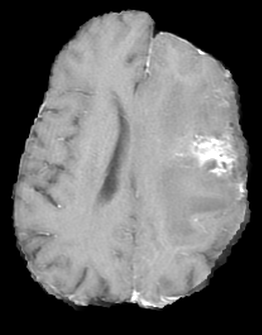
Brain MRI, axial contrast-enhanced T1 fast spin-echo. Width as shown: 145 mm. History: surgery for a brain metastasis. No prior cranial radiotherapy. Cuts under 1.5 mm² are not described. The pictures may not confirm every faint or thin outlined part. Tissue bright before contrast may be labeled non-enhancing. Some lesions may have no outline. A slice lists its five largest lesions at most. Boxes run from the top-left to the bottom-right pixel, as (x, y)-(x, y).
A resection cavity of 29 × 20 mm lies in the left frontal lobe. Position: box (188, 136)-(238, 177). In the left frontal lobe there is enhancing tissue at the cavity margin, 3 mm. In the picture: box (200, 159)-(205, 164). Enhancing tissue at the cavity margin in the left frontal lobe measures 2 mm. Position: box (225, 145)-(229, 148). There is enhancement along the surgical cavity in the left frontal lobe, measuring 2 mm. In the picture: box (230, 165)-(233, 169).